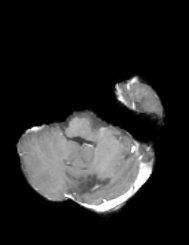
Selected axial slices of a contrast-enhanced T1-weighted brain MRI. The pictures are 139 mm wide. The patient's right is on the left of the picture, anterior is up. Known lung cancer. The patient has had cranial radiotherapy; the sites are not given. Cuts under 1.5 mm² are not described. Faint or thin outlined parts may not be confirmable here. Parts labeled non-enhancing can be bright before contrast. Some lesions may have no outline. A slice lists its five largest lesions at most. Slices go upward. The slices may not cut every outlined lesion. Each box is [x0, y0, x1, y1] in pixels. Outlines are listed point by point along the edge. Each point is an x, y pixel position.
Slice 1: Enhancement along the surgical cavity in the left cerebellar hemisphere, 9 × 4 mm, outline 96,184 101,184 102,186 100,186 98,189 91,190 91,189 92,187 94,187; surgical cavity in the left cerebellar hemisphere, 22 × 12 mm; outline 93,175 96,175 96,178 98,180 104,180 106,177 110,180 107,186 97,184 95,187 93,187 90,190 90,192 87,192 84,194 83,189 85,188 86,187 85,186 89,180 88,177 91,180.
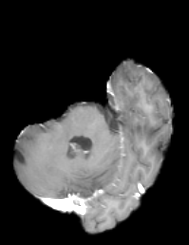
Slice 2: Surgical cavity in the right cerebellar hemisphere, 14 × 8 mm; outline 13,151 19,152 24,161 24,167 17,166 16,164 14,164.
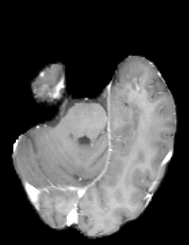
Slice 3: No metastasis is outlined at this level.
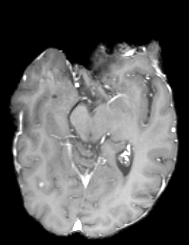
Slice 4: Enhancing metastasis in the right temporo-occipital region, 5 × 4 mm, outline 39,182 44,182 45,186 44,187 39,186.
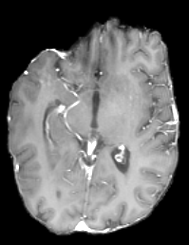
Slice 5: Faint lesion in the left parieto-occipital region, 3 mm, box [114, 213, 118, 215].
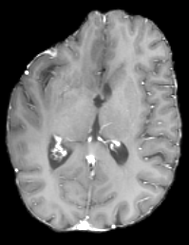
Slice 6: Faint lesion in the left parietal lobe, 2 mm, box [169, 180, 172, 183].
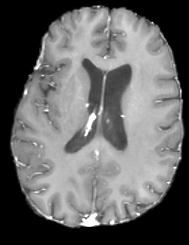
Slice 7: No lesion marked on this slice.
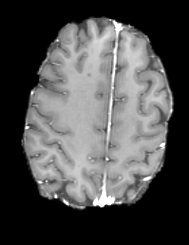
Slice 8: No metastasis recorded here.
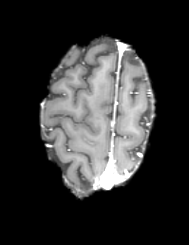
Slice 9: No metastasis is outlined at this level.
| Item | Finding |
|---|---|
| Metastases | 3, total 0.06 mL |
| Largest by volume | 5 × 4 mm in the right temporo-occipital region |
| Cavity | in the left cerebellar hemisphere, 23 × 11 mm, with 0.09 mL of enhancing tissue at its margin |
| Cavity 2 | in the right cerebellar hemisphere, 14 × 7 mm, with no outlined tumor touching it |